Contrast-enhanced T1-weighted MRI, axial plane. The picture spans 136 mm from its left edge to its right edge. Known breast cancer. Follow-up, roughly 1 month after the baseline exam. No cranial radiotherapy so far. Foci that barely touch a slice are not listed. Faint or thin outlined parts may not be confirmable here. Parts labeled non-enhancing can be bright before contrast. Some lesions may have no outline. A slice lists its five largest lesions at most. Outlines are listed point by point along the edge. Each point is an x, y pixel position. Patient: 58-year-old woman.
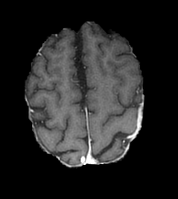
- A plaque-like enhancing deposit, 29 mm long and up to 5 mm thick, lies over the left frontoparietal region. Location in the picture: outline 141,103 144,104 142,111 143,118 141,122 141,129 135,139 131,139 129,137 137,128 138,110.